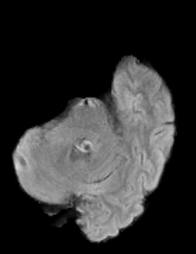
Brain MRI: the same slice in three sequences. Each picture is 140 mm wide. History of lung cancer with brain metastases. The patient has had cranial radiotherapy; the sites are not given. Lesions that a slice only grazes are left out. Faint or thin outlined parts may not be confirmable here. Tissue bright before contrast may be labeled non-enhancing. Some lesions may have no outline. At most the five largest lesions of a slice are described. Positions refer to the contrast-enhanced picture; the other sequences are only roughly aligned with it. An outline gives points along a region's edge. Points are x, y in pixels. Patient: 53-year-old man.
T2 FLAIR image.
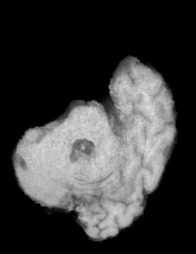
Pre-contrast T1-weighted image.
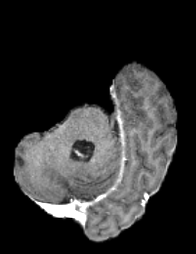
Contrast-enhanced T1-weighted image.
- A resection cavity of 14 × 7 mm lies in the right cerebellar hemisphere. T2/FLAIR-bright signal of 10 × 5 mm, edema or treatment change, borders it. Position: outline 18,156 23,158 23,161 27,165 27,173 26,174 23,174 19,171.